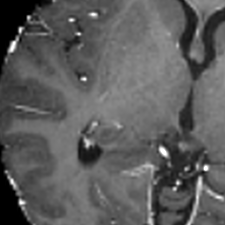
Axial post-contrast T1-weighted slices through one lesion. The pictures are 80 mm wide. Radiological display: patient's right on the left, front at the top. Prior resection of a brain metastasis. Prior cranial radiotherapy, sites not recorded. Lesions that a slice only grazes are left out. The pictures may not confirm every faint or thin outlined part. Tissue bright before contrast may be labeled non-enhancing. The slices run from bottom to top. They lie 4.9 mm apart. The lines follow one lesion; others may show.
Slice 1: the lesion has no outline here.
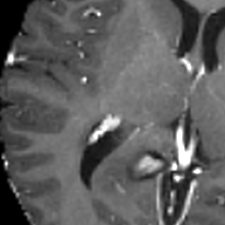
Slice 2: 8 × 6 mm.
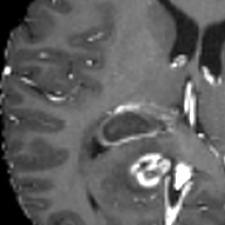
Slice 3: 31 × 28 mm in two parts.
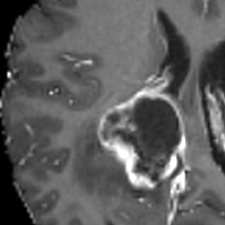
Slice 4: 36 × 32 mm in two parts.
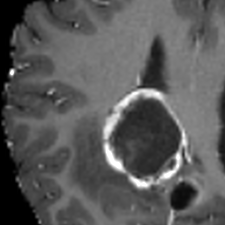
Slice 5: 37 mm long and up to 6 mm thick.
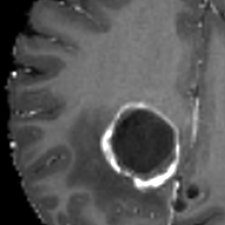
Slice 6: 33 mm long and up to 7 mm thick.
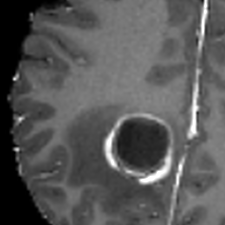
Slice 7: 28 mm long and up to 6 mm thick.
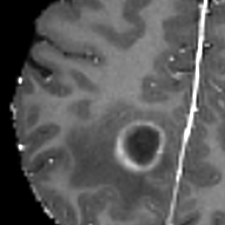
Slice 8: 21 mm long and up to 4 mm thick.
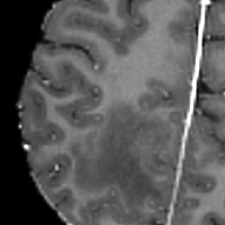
Slice 9: the lesion has no outline here.
The images show enhancement along the surgical cavity in the right cerebral hemisphere. It extends over 37 mm in the axial plane and 35 mm in height; volume 8.4 mL.